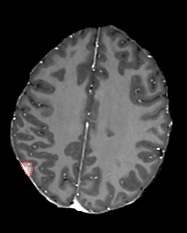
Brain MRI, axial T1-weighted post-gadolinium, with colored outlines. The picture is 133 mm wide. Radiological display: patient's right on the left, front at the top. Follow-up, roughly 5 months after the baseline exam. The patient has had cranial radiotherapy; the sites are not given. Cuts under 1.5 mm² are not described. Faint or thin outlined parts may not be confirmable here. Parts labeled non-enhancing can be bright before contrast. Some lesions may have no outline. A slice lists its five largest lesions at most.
Red: tumor.
- There is a metastasis in the right parieto-occipital region, measuring 10 × 6 mm.